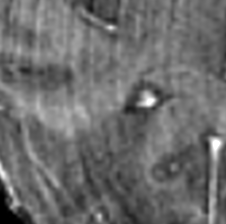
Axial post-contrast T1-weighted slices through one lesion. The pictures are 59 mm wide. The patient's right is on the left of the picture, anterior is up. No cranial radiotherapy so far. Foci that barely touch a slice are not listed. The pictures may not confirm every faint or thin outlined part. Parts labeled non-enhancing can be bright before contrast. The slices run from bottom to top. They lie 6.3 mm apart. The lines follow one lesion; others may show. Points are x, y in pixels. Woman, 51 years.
Slice 1: the lesion has no outline here.
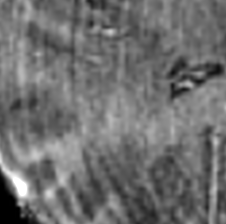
Slice 2: 12 × 11 mm, with a part labeled non-enhancing, (117, 101).
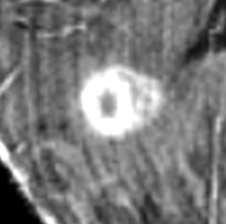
Slice 3: 24 × 22 mm, with a part labeled non-enhancing, (112, 100).
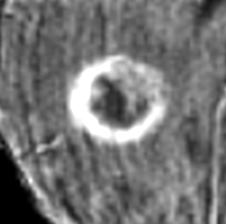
Slice 4: 28 × 26 mm, with a part labeled non-enhancing, (120, 102).
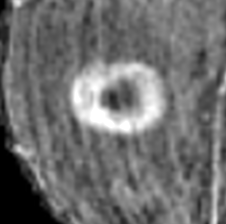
Slice 5: 27 × 22 mm, with a part labeled non-enhancing, (125, 100).
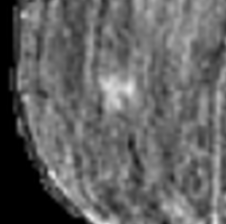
Slice 6: 16 × 15 mm, with a part labeled non-enhancing, (128, 94).
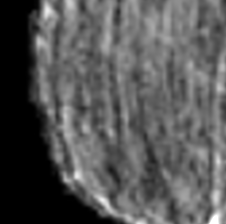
Slice 7: the lesion has no outline here.
The images show a metastasis in the right frontoparietal region. Overall size: 28 × 26 mm axially, 32 mm craniocaudally; volume 9.8 mL. The part labeled non-enhancing makes up 88% of its volume.